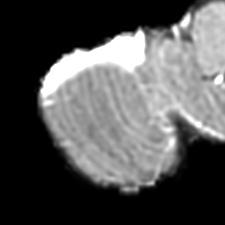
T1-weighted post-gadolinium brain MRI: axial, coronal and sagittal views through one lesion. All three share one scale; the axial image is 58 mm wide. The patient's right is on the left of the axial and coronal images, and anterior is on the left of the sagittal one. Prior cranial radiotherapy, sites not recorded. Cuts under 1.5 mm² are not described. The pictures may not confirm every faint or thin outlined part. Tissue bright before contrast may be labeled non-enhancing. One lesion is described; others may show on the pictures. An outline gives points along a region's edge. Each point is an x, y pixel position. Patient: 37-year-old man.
Axial: 9 × 8 mm, faint, outline 167,40 180,41 183,52 188,55 188,63 184,65 180,54 174,57 169,53 166,55 169,62 179,65 179,72 161,67 160,62 155,58 158,49.
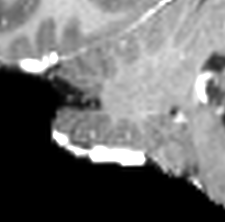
Coronal: 7 × 7 mm, faint, outline 168,141 175,141 183,150 184,158 178,166 167,166 158,157 158,150.
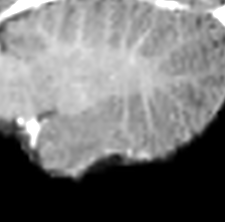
Sagittal: 8 × 7 mm, faint, outline 47,141 55,146 61,141 65,143 70,150 66,166 46,165 46,159 40,152.
- There is a metastasis in the right cerebellar hemisphere.
- Overall size: 9 × 8 mm axially, 7 mm craniocaudally; volume 0.15 mL.